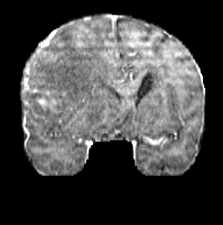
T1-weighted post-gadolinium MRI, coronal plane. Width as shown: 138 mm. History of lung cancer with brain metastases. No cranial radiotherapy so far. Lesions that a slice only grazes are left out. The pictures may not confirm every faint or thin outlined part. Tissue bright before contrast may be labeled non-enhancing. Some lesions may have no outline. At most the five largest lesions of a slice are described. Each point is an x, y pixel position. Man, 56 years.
- A resection cavity of 18 × 16 mm lies in the right fronto-insular region. Position: (50, 100).
- Enhancing tissue at the cavity margin, 6 × 3 mm, lies in the right frontal lobe. Location in the picture: (33, 90).